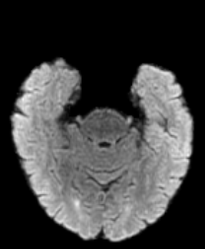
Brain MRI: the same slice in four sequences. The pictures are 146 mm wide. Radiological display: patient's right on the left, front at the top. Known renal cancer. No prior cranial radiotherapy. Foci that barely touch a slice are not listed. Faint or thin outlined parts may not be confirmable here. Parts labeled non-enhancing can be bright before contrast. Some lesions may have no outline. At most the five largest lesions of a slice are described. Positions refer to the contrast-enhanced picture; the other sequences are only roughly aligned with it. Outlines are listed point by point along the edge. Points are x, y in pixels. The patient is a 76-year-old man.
FLAIR image.
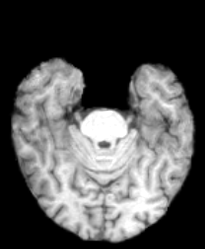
Unenhanced T1-weighted image.
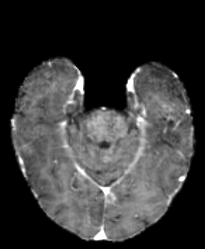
T1-weighted post-gadolinium image.
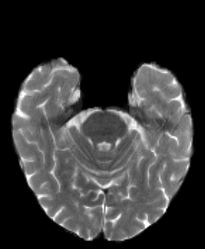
T2-weighted image.
Findings: There is an enhancing metastasis near the tentorium on the left, measuring 11 × 9 mm. It has a part labeled non-enhancing. In the picture: outline 107,191 111,191 116,195 115,204 108,204 105,201.
Impression: Metastasis near the tentorium on the left.